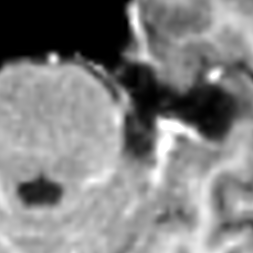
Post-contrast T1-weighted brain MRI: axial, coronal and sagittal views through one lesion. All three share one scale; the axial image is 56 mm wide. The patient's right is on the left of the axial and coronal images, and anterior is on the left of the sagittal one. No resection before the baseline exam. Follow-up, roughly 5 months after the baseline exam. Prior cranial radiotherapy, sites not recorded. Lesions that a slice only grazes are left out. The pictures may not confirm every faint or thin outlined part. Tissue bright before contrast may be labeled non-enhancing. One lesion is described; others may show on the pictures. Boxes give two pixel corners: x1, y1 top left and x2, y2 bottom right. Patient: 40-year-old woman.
Axial: 6 × 4 mm, box x1=81 y1=172 x2=107 y2=190.
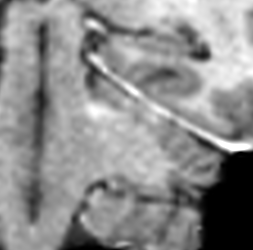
Coronal: 6 × 4 mm, box x1=84 y1=100 x2=107 y2=119.
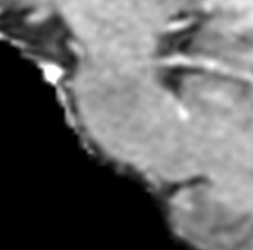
Sagittal: 7 × 3 mm, box x1=163 y1=97 x2=190 y2=119.
- There is an enhancing metastasis in the left posterior fossa.
- Overall size: 6 × 4 mm axially, 6 mm craniocaudally; volume 0.06 mL.